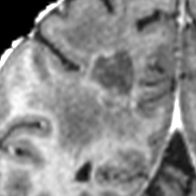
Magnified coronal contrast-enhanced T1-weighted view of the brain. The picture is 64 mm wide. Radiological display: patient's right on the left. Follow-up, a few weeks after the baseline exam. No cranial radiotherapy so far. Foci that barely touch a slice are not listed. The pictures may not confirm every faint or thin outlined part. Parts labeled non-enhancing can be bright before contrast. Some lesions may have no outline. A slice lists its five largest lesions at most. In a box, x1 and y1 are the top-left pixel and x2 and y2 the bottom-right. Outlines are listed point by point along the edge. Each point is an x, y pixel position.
- There is a surgical cavity in the right parietal lobe, 22 × 16 mm on this slice. Position: outline 116,51 126,52 124,57 133,71 133,91 124,109 106,117 90,102 85,78 90,73 90,64.
- There is enhancement along the surgical cavity in the right parietal lobe, measuring 3 mm. Location in the picture: box x1=105 y1=51 x2=113 y2=55.